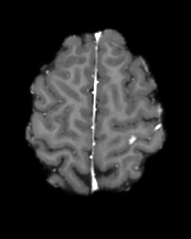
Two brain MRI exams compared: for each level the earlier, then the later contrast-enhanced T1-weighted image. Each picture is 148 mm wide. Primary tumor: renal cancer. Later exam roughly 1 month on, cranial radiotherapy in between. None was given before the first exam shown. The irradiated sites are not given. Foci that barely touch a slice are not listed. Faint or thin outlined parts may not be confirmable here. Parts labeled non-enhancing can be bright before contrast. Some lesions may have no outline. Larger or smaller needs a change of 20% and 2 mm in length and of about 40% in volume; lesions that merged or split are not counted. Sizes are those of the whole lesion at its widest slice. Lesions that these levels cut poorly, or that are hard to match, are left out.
Level 1, earlier: lesion in the left frontoparietal region, 9 mm.
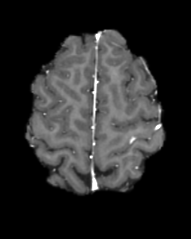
Level 1, later: the lesion in the left frontoparietal region measures 9 mm against 9 mm before (volume 0.27 to 0.16 mL).
{"outlined metastases": "1 earlier, 1 later", "their volume": "0.27 to 0.16 mL"}